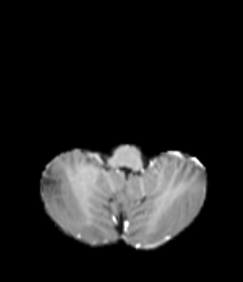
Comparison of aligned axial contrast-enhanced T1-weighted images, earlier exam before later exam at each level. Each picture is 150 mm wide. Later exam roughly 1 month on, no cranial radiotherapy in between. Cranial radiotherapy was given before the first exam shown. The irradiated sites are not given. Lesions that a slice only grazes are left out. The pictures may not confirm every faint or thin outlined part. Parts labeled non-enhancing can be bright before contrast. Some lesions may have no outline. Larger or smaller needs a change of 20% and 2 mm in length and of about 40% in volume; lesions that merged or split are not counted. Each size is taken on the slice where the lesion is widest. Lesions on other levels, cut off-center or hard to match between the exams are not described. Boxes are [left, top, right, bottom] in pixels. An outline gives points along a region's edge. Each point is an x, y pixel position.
Level 1, earlier: no lesion outlined.
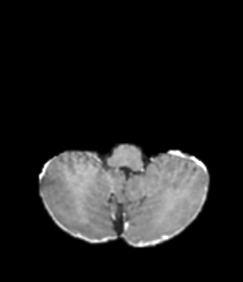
Level 1, later: the lesion at the surface of the right cerebellar hemisphere is new, measuring 4 mm, box [41, 172, 46, 174].
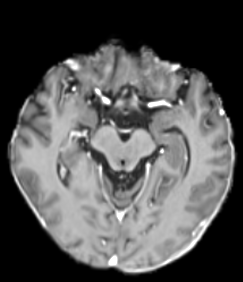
Level 2, earlier: lesion on both sides of the midline, 115 mm, parts at outline 228,118 233,135 231,141 235,147 231,189 228,191 227,198 221,206 220,211 209,224 201,240 188,253 181,256 178,260 164,265 162,268 149,272 126,272 129,269 148,268 180,252 194,239 194,227 198,226 201,220 208,219 219,205 221,195 227,187 231,173 232,150 230,146 230,133 228,131 and outline 11,139 14,139 15,140 15,144 14,144 12,147 8,147 8,144 11,142 and outline 13,173 16,174 17,180 19,181 20,185 26,192 28,198 34,204 39,214 42,216 44,220 47,221 47,225 49,226 49,229 46,230 42,226 35,213 28,206 20,190 17,188 15,179 12,176.
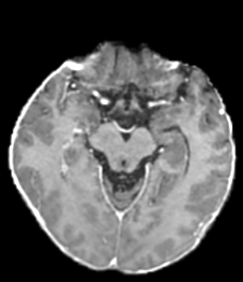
Level 2, later: the lesion on both sides of the midline has a volume of 101 mL, previously 40 mL, parts at (17, 180) and outline 217,93 225,106 223,110 230,116 231,134 236,143 236,171 225,204 198,246 182,259 157,271 127,273 127,270 147,270 159,266 184,252 196,239 194,232 197,226 209,219 221,199 228,182 229,168 232,167 232,147 229,143 227,118 221,111.
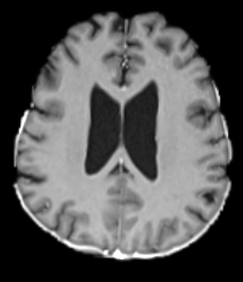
Level 3, earlier: no outline yet at the place of the later lesion.
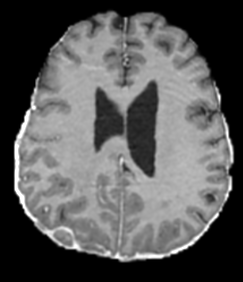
Level 3, later: the lesion over the left frontal region is visible now (16 mm) and was not on the earlier exam, outline 213,83 216,84 216,86 219,89 220,108 219,106 216,103 216,97 215,93 213,91.
{"changes": "one new, one newly visible"}